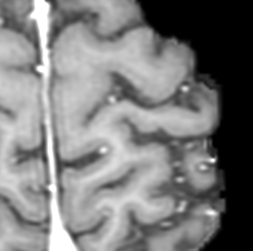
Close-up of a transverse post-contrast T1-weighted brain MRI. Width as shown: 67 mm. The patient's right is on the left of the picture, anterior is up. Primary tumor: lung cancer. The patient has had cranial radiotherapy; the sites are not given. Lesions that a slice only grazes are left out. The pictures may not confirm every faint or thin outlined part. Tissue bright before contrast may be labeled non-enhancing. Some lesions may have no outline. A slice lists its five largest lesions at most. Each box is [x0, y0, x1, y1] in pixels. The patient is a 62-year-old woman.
Findings: In the left frontoparietal region there is a metastasis, 2 mm. Position: box [122, 103, 128, 108].
Impression: Metastatic lesion in the left frontoparietal region.